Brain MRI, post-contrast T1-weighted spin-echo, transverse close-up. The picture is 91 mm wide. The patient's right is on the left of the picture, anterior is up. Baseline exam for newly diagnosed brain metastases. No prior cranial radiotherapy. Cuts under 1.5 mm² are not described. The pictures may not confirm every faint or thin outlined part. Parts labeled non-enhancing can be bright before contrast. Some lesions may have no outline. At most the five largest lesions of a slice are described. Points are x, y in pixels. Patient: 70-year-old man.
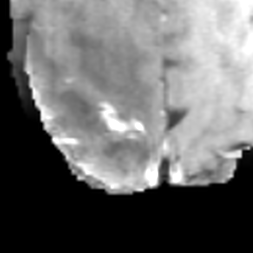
A resection cavity of 15 × 11 mm lies in the right frontoparietal region. Position: (121, 120). Enhancing tissue at the cavity margin, 3 mm, lies in the right frontoparietal region. Its enhancement is faint at this level. Position: (121, 102).